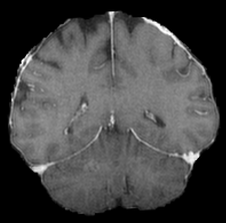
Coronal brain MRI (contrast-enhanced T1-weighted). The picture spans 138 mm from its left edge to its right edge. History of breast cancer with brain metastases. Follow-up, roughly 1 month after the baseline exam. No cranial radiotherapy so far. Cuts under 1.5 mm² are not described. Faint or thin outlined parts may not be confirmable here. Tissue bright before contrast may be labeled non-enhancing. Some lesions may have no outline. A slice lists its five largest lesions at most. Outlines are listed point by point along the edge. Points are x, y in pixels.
- Two lesions are outlined on this slice.
- A sheet-like enhancing lesion, 11 mm long and up to 3 mm thick, lies over the right parietal region. Location in the picture: outline (25, 55) (27, 55) (27, 57) (25, 59) (25, 62) (24, 63) (24, 64) (25, 65) (26, 63) (26, 60) (28, 57) (30, 55) (33, 55) (32, 57) (32, 60) (25, 68) (25, 70) (23, 70) (19, 67) (21, 64) (23, 58) (25, 57).
- There is a sheet-like enhancing lesion over the left frontoparietal region, measuring 32 mm long and up to 4 mm thick. Position: outline (142, 17) (145, 17) (148, 19) (151, 19) (160, 24) (161, 26) (165, 26) (169, 30) (174, 33) (181, 43) (184, 45) (185, 48) (180, 47) (176, 43) (176, 42) (174, 41) (174, 39) (173, 38) (161, 32) (156, 26) (154, 26) (152, 24) (145, 22) (144, 21) (144, 19).